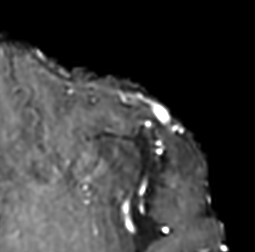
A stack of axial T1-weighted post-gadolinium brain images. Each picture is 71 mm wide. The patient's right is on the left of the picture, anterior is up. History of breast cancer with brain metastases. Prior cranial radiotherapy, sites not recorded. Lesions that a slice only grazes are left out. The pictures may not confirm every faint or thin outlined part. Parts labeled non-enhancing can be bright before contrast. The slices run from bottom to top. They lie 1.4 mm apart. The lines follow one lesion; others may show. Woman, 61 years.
Slice 1: the lesion has no outline here.
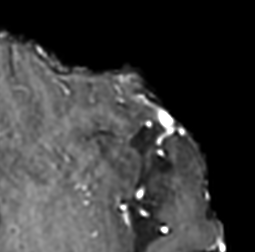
Slice 2: 3 mm.
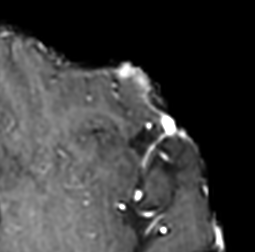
Slice 3: 12 mm long and up to 4 mm thick.
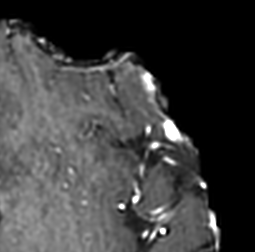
Slice 4: 8 × 4 mm.
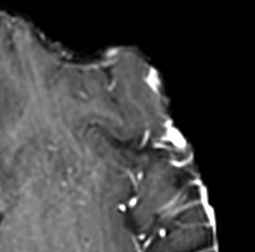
Slice 5: 7 × 4 mm.
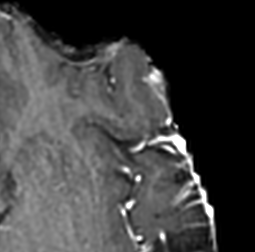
Slice 6: 6 × 5 mm.
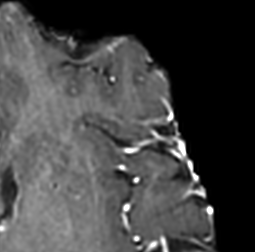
Slice 7: 2 mm.
There is a sheet-like enhancing lesion over the left frontal region. It extends over 12 mm in the axial plane and 8 mm in height; volume 0.15 mL.